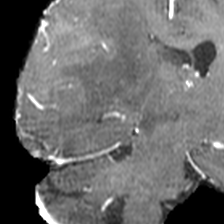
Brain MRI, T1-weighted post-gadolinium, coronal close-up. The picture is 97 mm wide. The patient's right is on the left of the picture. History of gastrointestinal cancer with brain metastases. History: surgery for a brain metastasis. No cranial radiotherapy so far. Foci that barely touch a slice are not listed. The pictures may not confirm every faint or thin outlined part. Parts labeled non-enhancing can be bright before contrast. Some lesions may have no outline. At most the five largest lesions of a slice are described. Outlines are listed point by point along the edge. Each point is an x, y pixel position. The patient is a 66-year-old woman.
{"cavity": "in the right temporal lobe, 16 × 9 mm; outline (27, 131) (31, 131) (34, 135) (41, 138) (46, 138) (51, 143) (51, 156) (41, 152) (33, 154) (29, 148) (19, 142) (21, 135)"}